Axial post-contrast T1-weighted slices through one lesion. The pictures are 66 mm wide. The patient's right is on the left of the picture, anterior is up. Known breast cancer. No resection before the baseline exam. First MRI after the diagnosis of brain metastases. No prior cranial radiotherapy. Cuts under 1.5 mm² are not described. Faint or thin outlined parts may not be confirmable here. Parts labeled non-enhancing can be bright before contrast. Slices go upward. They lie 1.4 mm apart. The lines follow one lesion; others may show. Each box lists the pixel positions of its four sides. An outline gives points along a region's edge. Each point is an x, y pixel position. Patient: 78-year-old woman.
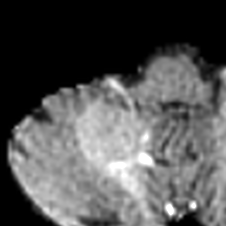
Slice 1: the lesion has no outline here.
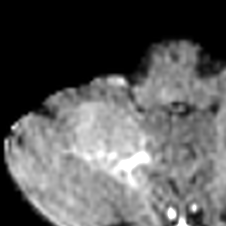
Slice 2: 4 mm, box left=162, top=88, right=172, bottom=101.
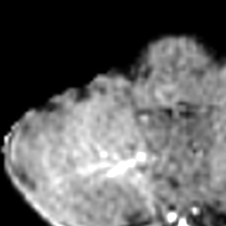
Slice 3: 7 × 6 mm, outline (164, 85) (177, 87) (176, 102) (170, 102) (167, 98) (164, 101) (156, 96) (155, 89) (160, 90).
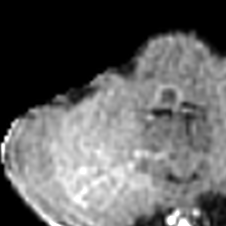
Slice 4: 9 × 8 mm, with a non-enhancing core, outline (159, 85) (177, 85) (181, 88) (181, 102) (177, 110) (164, 110) (155, 102) (155, 91).
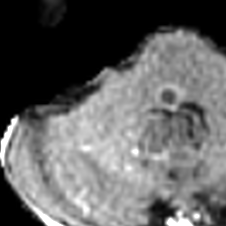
Slice 5: 10 × 8 mm, with a non-enhancing core, outline (159, 85) (185, 88) (186, 97) (176, 109) (164, 110) (155, 104) (155, 91).
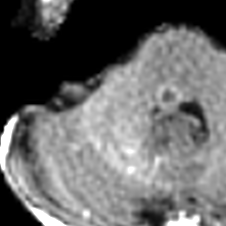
Slice 6: 9 × 8 mm, with a non-enhancing core, outline (159, 85) (179, 87) (181, 102) (177, 110) (164, 110) (157, 103) (155, 91).
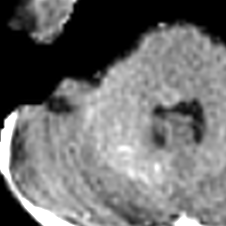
Slice 7: 8 × 7 mm, faint, outline (164, 85) (179, 91) (179, 101) (170, 110) (157, 101) (157, 92).
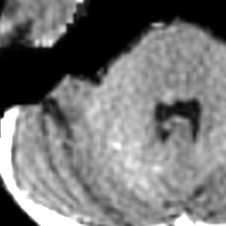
Slice 8: 5 × 4 mm, outline (165, 87) (173, 89) (170, 106) (161, 101).
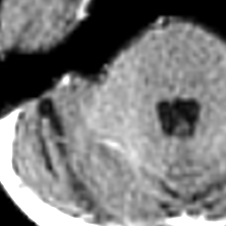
Slice 9: the lesion has no outline here.
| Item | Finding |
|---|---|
| Lesion | enhancing metastasis in the brainstem |
| Size | 10 × 8 mm axial, 10 mm high, 0.30 mL |
| Non-enhancing core | 26% |